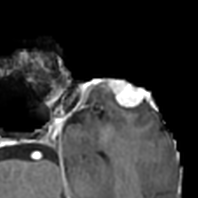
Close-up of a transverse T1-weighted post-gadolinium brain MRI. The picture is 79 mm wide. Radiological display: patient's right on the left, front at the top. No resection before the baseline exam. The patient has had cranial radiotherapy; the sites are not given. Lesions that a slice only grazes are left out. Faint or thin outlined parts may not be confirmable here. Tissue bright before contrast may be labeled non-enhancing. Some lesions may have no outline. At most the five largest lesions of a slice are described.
{"lesion 1": "thin, surface-based enhancing metastasis over the right frontotemporal region, 4 mm in the part shown", "lesion 2": "plaque-like enhancing deposit over the left frontotemporal region, 32 mm from end to end in two parts"}